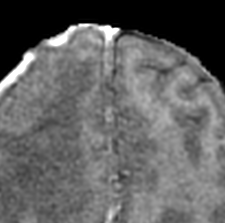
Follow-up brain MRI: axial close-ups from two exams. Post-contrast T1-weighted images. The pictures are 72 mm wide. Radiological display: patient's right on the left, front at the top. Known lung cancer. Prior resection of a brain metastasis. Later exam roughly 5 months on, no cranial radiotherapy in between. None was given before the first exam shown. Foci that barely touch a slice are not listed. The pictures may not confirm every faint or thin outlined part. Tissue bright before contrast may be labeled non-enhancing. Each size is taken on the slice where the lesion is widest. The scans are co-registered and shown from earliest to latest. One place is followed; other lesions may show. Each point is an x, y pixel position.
First exam: no lesion outlined at this place.
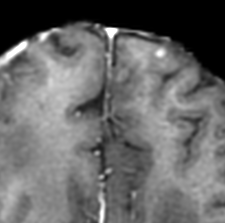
Second exam: 5 × 4 mm, 0.03 mL, (162, 52).
A metastasis in the left frontal lobe is followed. On the second exam, it has newly appeared (5 mm).